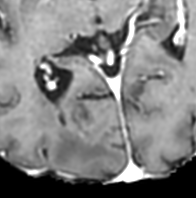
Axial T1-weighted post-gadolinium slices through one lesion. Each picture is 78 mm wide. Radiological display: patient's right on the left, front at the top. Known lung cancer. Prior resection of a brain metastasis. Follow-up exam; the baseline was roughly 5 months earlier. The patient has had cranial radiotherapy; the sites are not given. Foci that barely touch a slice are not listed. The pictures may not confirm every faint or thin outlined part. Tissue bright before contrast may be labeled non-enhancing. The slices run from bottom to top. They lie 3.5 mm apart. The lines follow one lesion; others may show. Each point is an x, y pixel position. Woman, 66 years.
Slice 1: the lesion has no outline here.
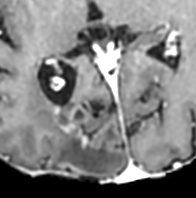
Slice 2: 21 × 8 mm in three parts, parts at (56, 109) and (69, 127) and (85, 141).
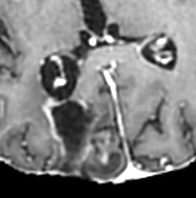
Slice 3: 28 × 20 mm in four parts, largest parts at (50, 103) and (61, 147) and (87, 151).
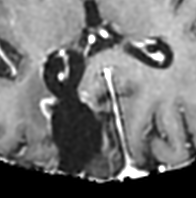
Slice 4: 22 × 13 mm in three parts, parts at (42, 103) and (84, 93) and (91, 103).
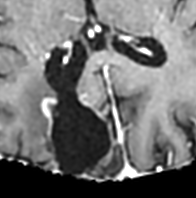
Slice 5: 21 × 10 mm in two parts, parts at (47, 100) and (84, 94).
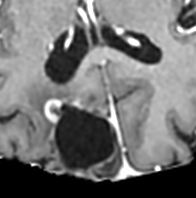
Slice 6: 16 × 10 mm in two parts, parts at (47, 110) and (77, 102).
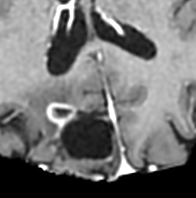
Slice 7: 12 mm long and up to 4 mm thick, (60, 122).
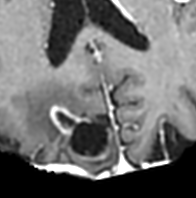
Slice 8: 14 mm long and up to 3 mm thick, (54, 108).
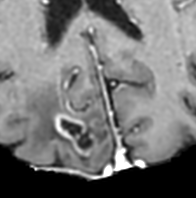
Slice 9: 12 mm long and up to 3 mm thick, (59, 116).
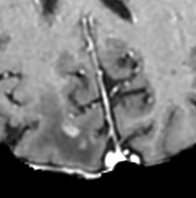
Slice 10: 7 × 4 mm, (72, 131).
{"lesion": "enhancement along the surgical cavity in the right parietal lobe", "size": "28 mm in the axial plane and 30 mm in height, 1.6 mL"}